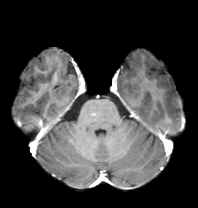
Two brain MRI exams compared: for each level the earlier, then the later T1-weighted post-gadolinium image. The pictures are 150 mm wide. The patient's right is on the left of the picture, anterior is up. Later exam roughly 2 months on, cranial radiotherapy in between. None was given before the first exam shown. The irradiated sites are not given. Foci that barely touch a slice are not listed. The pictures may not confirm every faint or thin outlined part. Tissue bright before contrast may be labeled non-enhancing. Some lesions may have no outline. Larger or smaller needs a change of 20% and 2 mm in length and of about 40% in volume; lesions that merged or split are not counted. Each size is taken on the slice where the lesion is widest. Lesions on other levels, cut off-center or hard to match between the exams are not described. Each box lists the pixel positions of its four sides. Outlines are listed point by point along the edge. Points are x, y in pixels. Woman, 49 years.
Level 1, earlier: lesion in the brainstem, 5 mm, faint, box left=91, top=112, right=96, bottom=117.
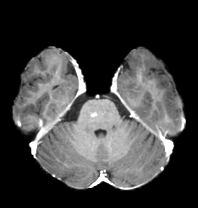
Level 1, later: the lesion in the brainstem is larger: 7 mm, previously 5 mm (volume 0.03 to 0.06 mL), outline (92, 113) (97, 113) (97, 117) (91, 118) (90, 115).
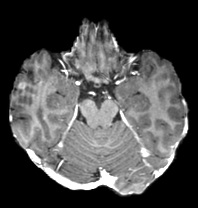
Level 2, earlier: lesion in the right temporal lobe, 7 mm, outline (22, 81) (26, 82) (26, 88) (24, 90) (18, 88) (18, 84).
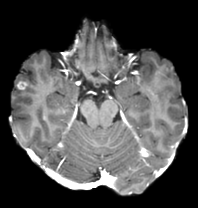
Level 2, later: the lesion in the right temporal lobe measures 9 mm against 7 mm before (volume 0.10 to 0.16 mL), outline (19, 81) (26, 81) (28, 87) (25, 90) (19, 90) (17, 87).
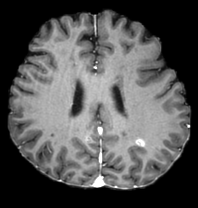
Level 3, earlier: lesion in the left parietal lobe, 9 mm, outline (137, 139) (142, 139) (145, 142) (145, 146) (144, 147) (138, 146) (135, 143).
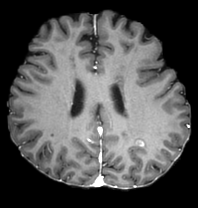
Level 3, later: the lesion in the left parietal lobe measures 8 mm against 9 mm before (volume 0.29 to 0.21 mL), outline (138, 140) (144, 141) (145, 146) (144, 147) (137, 146) (136, 141).
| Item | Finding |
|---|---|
| Changes | one larger |